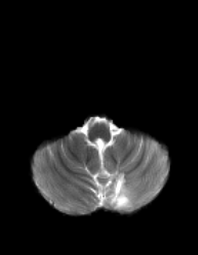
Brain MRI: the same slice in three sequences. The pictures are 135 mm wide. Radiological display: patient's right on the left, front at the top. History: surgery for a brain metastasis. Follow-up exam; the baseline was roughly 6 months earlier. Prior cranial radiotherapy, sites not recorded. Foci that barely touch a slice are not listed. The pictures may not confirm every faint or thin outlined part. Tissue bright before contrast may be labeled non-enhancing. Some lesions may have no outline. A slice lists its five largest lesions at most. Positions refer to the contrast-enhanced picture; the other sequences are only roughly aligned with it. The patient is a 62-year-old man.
T2-weighted image.
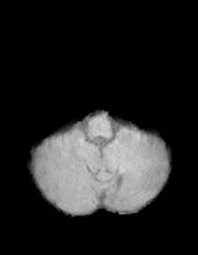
Pre-contrast T1-weighted image.
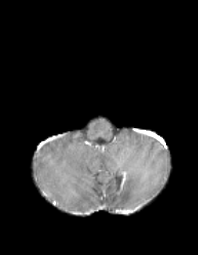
T1-weighted post-gadolinium image.
- A resection cavity of 13 × 6 mm lies in the left cerebellar hemisphere.
- In the left cerebellar hemisphere there is enhancement along the surgical cavity, 18 mm long and up to 4 mm thick. T2/FLAIR-bright signal of 11 × 8 mm, in keeping with edema, is outlined beside it.